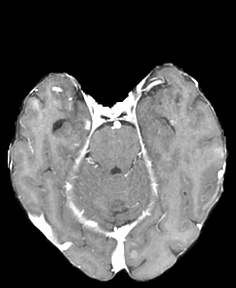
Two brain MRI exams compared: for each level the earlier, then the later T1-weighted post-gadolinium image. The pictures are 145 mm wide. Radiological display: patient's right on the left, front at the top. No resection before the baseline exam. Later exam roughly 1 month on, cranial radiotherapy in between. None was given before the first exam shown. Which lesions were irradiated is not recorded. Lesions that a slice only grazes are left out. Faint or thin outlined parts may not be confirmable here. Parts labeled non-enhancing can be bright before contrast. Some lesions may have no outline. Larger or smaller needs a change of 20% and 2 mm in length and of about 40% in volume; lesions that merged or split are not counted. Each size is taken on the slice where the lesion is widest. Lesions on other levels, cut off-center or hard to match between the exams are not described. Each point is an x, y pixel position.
Level 1, earlier: lesion in the right temporal lobe, 7 mm, (87, 124); lesion in the left temporal lobe, 7 mm, faint, (221, 151).
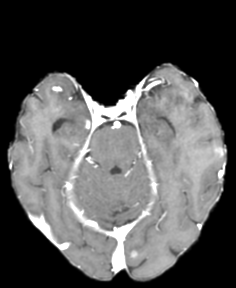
Level 1, later: the lesion in the right temporal lobe measures 6 mm against 7 mm before (volume 0.08 to 0.07 mL), (88, 123); the lesion in the left temporal lobe shows no clear change in size (7 mm, previously 7 mm), (219, 150).
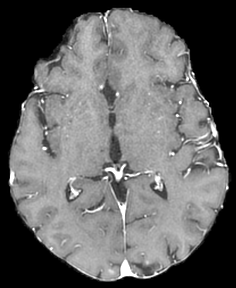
Level 2, earlier: lesion in the right occipital lobe, 6 mm, (110, 271); lesion in the left occipital lobe, 3 mm, (147, 262).
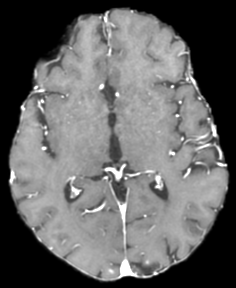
Level 2, later: the lesion in the right occipital lobe measures 5 mm, previously 6 mm (volume 0.06 to 0.04 mL), (111, 271); the lesion in the left occipital lobe measures 4 mm against 3 mm before (volume 0.006 to 0.009 mL), (147, 260).
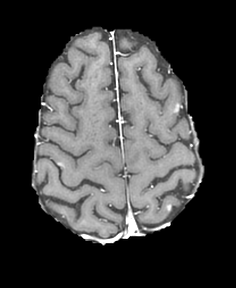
Level 3, earlier: lesion in the left frontal lobe, 8 mm, (177, 106); lesion in the left parietal lobe, 5 mm, (169, 207); lesion in the right frontoparietal region, 6 mm, (59, 163).
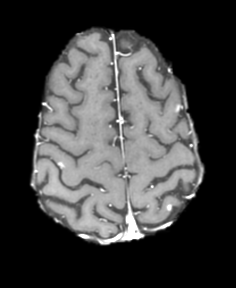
Level 3, later: the lesion in the left frontal lobe shows no clear change in size (9 mm, previously 8 mm), (178, 107); the lesion in the left parietal lobe is about the same size (5 and 5 mm), (169, 207); the lesion in the right frontoparietal region measures 5 mm, previously 6 mm (volume 0.03 to 0.03 mL), (61, 164).
Findings: Among the lesions described: three stable.